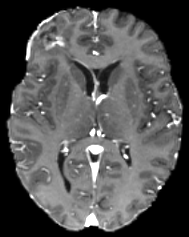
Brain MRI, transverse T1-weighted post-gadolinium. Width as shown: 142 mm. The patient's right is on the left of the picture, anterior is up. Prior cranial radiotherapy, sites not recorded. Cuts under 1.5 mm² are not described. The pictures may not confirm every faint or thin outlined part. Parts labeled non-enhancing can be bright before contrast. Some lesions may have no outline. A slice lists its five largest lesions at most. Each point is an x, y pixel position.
- There is a surgical cavity in the right frontal lobe, 18 × 13 mm on this slice. Position: (47, 37).
- Enhancing tissue at the cavity margin, 17 mm long and up to 7 mm thick, lies in the right frontal lobe. Location in the picture: (60, 41).